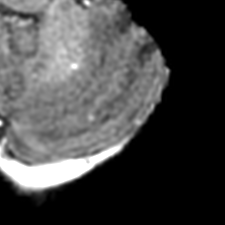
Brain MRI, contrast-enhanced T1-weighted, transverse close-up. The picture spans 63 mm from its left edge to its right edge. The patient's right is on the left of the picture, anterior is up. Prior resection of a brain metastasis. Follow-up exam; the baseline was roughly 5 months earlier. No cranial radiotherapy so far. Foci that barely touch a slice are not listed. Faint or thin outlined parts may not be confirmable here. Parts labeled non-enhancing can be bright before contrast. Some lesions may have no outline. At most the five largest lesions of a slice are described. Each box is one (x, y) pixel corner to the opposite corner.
Findings: An enhancing lesion in the left cerebellar hemisphere measures 2 mm. Position: box (89, 114) to (94, 119).
Impression: Metastasis in the left cerebellar hemisphere.